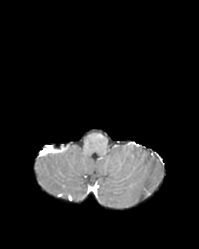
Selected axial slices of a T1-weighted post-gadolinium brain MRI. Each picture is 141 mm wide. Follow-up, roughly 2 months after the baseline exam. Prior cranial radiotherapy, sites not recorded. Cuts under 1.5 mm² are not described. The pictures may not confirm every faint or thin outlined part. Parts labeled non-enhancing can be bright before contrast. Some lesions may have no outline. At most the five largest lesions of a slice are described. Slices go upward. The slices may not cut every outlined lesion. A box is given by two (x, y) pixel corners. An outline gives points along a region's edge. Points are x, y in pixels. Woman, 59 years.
Slice 1: Poorly enhancing lesion in the right cerebellar hemisphere, 3 mm, box (62, 184)-(66, 188).
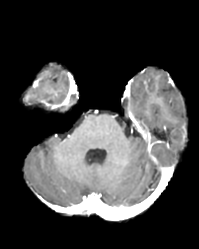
Slice 2: No lesion marked on this slice.
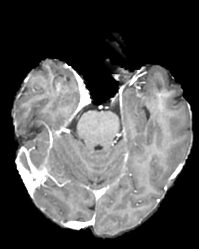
Slice 3: No metastasis recorded here.
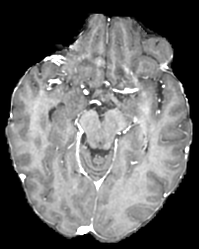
Slice 4: Enhancing metastasis in the right temporal lobe, 4 mm, box (10, 123)-(14, 128).
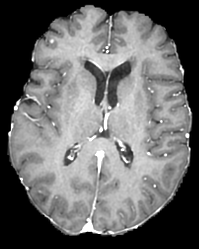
Slice 5: Metastasis in the right frontal lobe, 4 mm, box (49, 39)-(54, 44).
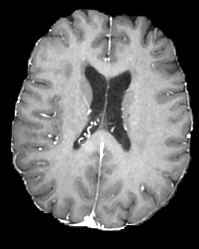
Slice 6: No metastasis is outlined at this level.
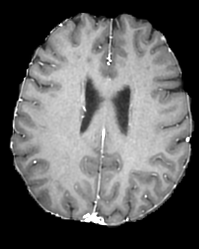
Slice 7: Enhancing nodule in the left frontal lobe, 5 mm, box (160, 36)-(166, 41).
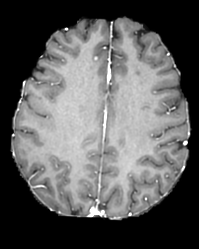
Slice 8: Lesion in the paramedian parieto-occipital region, 2 mm, box (89, 201)-(92, 204); enhancing metastasis in the right frontal lobe, 4 mm, box (94, 56)-(98, 60).
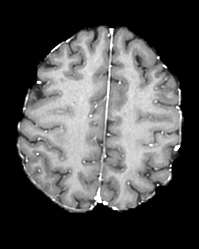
Slice 9: Faint lesion in the right frontoparietal region, 2 mm, box (61, 129)-(63, 131); poorly enhancing lesion in the left frontal lobe, 6 × 5 mm, outline (169, 91) (175, 93) (171, 100) (166, 97).
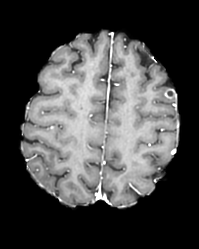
Slice 10: Enhancing lesion in the right frontoparietal region, 3 mm, box (50, 126)-(54, 129); enhancing lesion in the left frontal lobe, 9 × 8 mm, outline (171, 88) (176, 91) (176, 98) (169, 100) (164, 96) (164, 93) (167, 89).
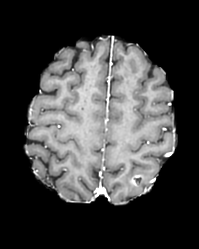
Slice 11: Enhancing nodule in the left parietal lobe, 11 × 9 mm, outline (134, 175) (143, 175) (144, 176) (143, 183) (138, 187) (134, 187) (129, 182) (132, 176).
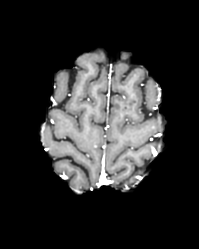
Slice 12: Enhancing nodule in the paramedian frontoparietal region, 3 mm, box (94, 144)-(98, 148); enhancing metastasis in the left frontal lobe, 3 mm, box (151, 126)-(155, 129).
{"metastases": "12, total 0.83 mL", "largest by volume": "11 × 9 mm in the left parietal lobe", "compartments": "11 supratentorial, 1 infratentorial"}